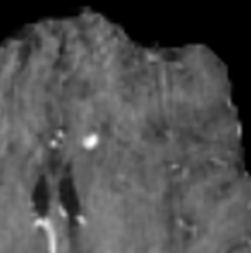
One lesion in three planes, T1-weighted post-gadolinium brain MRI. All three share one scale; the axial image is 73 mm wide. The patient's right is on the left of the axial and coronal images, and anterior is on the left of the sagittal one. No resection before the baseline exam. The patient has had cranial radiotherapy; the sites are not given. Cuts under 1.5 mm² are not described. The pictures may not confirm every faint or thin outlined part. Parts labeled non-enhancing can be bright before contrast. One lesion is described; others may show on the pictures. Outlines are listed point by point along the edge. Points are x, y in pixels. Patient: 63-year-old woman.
Axial: 6 × 5 mm, outline 85,134 99,134 101,138 92,151 87,151 80,143.
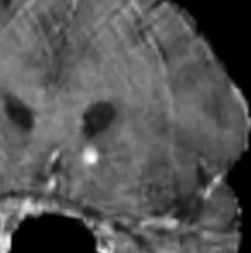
Coronal: 7 × 6 mm, outline 86,144 93,144 101,153 100,160 90,168 84,167 83,160 79,157.
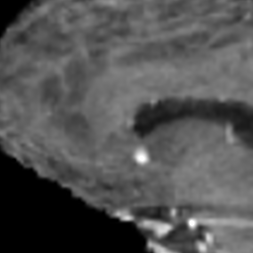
Sagittal: 7 × 5 mm, outline 137,144 145,145 147,152 151,154 151,162 144,166 134,162 134,147.
- The images show an enhancing metastasis in the left cerebral hemisphere.
- It measures 6 × 5 mm in the axial plane and 7 mm in total height, with a volume of 0.10 mL.